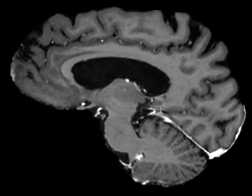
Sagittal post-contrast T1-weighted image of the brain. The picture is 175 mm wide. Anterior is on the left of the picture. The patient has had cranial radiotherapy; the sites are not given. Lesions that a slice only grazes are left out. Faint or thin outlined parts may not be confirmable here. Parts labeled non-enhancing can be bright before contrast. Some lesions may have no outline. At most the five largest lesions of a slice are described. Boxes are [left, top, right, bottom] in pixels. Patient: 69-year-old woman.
Findings: Two lesions are outlined on this slice. There is a metastasis in the left medial cerebellum, measuring 5 mm. Position: box [133, 177, 139, 182]. There is an enhancing metastasis in the left posterior fossa, measuring 7 × 6 mm. Position: box [134, 153, 143, 162].
Impression: Multiple brain metastases.